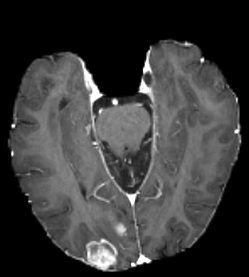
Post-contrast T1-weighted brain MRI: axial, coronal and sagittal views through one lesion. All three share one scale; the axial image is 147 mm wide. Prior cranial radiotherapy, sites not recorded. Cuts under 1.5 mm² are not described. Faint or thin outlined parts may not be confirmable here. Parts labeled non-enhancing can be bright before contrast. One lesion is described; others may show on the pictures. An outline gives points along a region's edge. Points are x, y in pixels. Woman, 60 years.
Axial: 21 × 19 mm, outline 102,238 112,242 118,249 116,263 108,269 99,269 87,263 86,243.
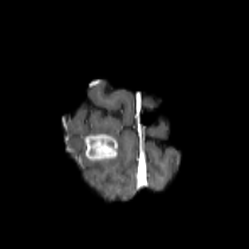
Coronal: 22 × 20 mm, outline 88,135 112,135 115,137 118,141 118,149 116,150 118,155 112,163 104,163 103,161 91,163 88,160 86,143 84,142 84,138.
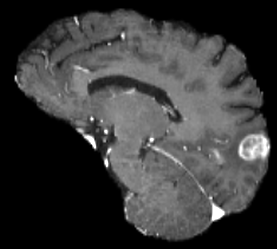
Sagittal: 24 × 19 mm, outline 260,130 269,141 268,156 264,163 255,161 247,167 237,154 237,147 245,135 257,135.
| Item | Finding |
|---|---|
| Lesion | lesion in the right parieto-occipital region |
| Size | 21 × 19 mm axial, 22 mm high, 3.6 mL |
| Part labeled non-enhancing | 68% |